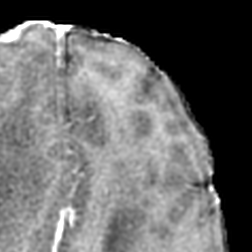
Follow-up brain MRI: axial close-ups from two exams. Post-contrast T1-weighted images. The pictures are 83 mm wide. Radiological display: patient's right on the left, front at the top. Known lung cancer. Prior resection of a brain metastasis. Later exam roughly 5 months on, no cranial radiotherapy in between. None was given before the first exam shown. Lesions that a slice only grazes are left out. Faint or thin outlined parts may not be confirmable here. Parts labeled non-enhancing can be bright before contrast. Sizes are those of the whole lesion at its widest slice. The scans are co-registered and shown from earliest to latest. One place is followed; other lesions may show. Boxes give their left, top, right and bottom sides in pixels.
First exam: no lesion outlined at this place.
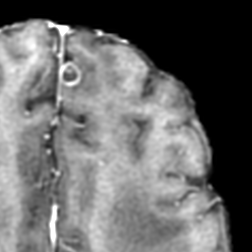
Second exam: 9 × 7 mm, 0.20 mL, box left=59, top=61, right=83, bottom=87.
Findings: Target: a lesion in the paramedian frontal region. On the second exam, it was not there before and measures 9 mm.
Impression: New lesion in the paramedian frontal region.